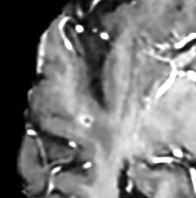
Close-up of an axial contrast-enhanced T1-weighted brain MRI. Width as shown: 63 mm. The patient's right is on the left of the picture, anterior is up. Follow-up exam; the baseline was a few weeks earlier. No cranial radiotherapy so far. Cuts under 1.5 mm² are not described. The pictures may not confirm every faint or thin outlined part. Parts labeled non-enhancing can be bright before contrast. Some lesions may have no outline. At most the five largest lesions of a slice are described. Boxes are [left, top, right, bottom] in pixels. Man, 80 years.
- In the right temporal lobe there is a metastasis, 6 × 5 mm. Position: box [77, 112, 93, 128].